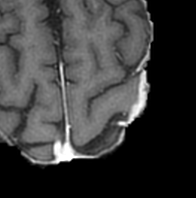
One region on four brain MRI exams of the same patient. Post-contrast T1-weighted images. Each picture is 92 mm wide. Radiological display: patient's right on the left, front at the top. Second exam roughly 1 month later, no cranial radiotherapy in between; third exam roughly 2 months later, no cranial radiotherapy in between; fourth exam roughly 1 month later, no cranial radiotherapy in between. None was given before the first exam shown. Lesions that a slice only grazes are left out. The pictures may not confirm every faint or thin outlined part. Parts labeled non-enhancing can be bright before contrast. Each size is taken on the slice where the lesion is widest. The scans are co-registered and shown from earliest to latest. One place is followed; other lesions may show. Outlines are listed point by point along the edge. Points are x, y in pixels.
First exam: 35 mm across, 1.3 mL, outline 143,70 146,70 146,81 149,85 143,89 143,90 146,91 147,96 146,107 142,109 135,120 129,124 128,114 133,104 138,103 138,85 140,82 140,73.
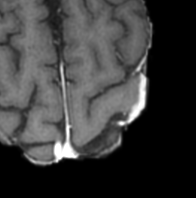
Second exam: 29 mm across, 1.2 mL, outline 140,74 146,76 146,106 139,115 128,123 128,114 131,112 131,106 138,101.
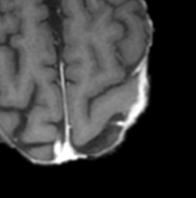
Third exam: 35 mm across, 1.9 mL, outline 145,61 148,62 148,84 145,87 145,90 148,100 140,112 137,121 133,122 125,129 123,123 128,118 134,103 138,99 140,92 140,67 144,66.
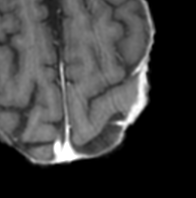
Fourth exam: 38 mm across, 1.7 mL, outline 145,67 148,68 146,75 148,84 145,87 145,91 148,98 148,105 135,122 130,124 127,121 127,117 133,105 137,103 138,85 140,82 138,77.
{"lesion": "thin, surface-based enhancing metastasis over the left frontoparietal region", "second exam": "measures 29 mm, previously 35 mm (volume 1.3 to 1.2 mL)", "third exam": "measures 35 mm against 29 mm before (volume 1.2 to 1.9 mL)", "fourth exam": "measures 38 mm against 35 mm before (volume 1.9 to 1.7 mL)"}